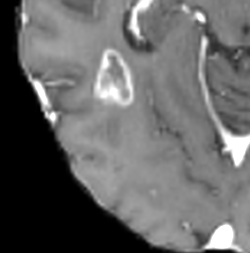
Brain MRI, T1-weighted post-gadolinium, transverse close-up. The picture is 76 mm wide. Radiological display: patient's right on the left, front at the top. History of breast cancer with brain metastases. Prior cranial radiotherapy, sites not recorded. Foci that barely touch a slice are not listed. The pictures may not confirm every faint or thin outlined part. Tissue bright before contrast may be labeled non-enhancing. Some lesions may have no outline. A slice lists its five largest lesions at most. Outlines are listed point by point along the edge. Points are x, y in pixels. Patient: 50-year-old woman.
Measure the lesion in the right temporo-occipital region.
About 20 × 13 mm.
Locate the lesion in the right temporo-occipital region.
Outline (108, 45) (121, 53) (132, 73) (132, 104) (125, 107) (102, 103) (93, 94) (93, 76).
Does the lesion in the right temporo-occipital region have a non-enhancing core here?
Yes, a non-enhancing core is outlined in it.